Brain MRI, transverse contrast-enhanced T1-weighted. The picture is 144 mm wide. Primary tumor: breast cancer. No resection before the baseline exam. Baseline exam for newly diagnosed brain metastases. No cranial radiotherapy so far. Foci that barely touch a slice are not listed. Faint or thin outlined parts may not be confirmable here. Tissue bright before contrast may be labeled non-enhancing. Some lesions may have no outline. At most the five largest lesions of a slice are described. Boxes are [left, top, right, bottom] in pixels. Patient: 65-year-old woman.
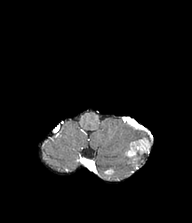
Two metastases lie at this level. A metastasis, 8 × 6 mm, lies in the left cerebellar hemisphere. Location in the picture: box [104, 168, 114, 175]. In the left cerebellar hemisphere there is a metastasis, 26 × 18 mm in two parts. A small part of it does not enhance. Position: parts at box [125, 137, 151, 170] and box [127, 160, 130, 165].